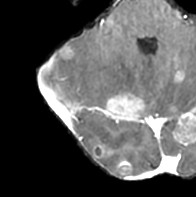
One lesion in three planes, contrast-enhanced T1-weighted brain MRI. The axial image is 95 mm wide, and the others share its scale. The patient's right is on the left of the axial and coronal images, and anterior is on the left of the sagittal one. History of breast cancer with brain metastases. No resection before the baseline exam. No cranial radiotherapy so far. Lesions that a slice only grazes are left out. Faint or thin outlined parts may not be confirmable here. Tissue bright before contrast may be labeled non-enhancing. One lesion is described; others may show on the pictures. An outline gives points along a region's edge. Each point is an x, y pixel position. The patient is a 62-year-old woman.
Axial: 10 × 5 mm in two parts, parts at outline 96,146 104,149 104,154 100,157 93,155 and outline 109,150 113,150 114,153 111,155 107,155 107,151.
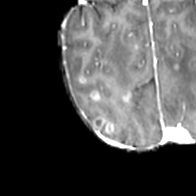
Coronal: 10 × 6 mm in two parts, parts at outline 95,120 104,120 103,126 97,127 94,124 and outline 107,123 114,124 114,131 109,134 105,131.
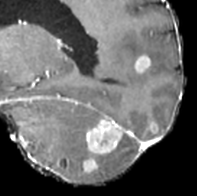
Sagittal: 6 × 4 mm, outline 150,123 157,124 158,131 156,135 150,130.
- There is a ring-enhancing lesion near the tentorium on the right.
- Overall size: 10 × 5 mm axially, 7 mm craniocaudally; volume 0.11 mL.
- About 32% of the lesion does not enhance.